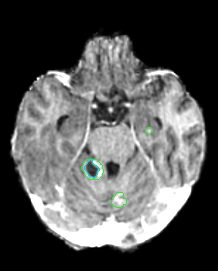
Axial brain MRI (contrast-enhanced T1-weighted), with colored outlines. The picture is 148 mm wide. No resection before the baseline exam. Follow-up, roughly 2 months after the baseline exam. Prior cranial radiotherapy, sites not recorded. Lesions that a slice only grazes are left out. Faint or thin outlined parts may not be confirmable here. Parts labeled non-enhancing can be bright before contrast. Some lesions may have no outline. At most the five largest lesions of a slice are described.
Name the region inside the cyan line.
The non-enhancing core, 12 × 9 mm.
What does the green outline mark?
A ring-enhancing metastasis in the right posterior fossa measures 15 × 13 mm. It is ring-enhancing. In the left medial cerebellum there is an enhancing lesion, 11 × 10 mm. In the left temporal lobe there is an enhancing nodule, 5 mm.